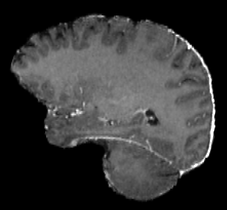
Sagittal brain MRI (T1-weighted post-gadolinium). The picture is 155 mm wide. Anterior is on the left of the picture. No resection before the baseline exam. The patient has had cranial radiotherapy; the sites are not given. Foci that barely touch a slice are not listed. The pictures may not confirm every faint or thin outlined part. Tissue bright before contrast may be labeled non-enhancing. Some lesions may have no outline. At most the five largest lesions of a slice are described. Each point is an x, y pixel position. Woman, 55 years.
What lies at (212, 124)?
A sheet-like enhancing lesion over the left cerebral hemisphere measures 124 mm from end to end in three parts.